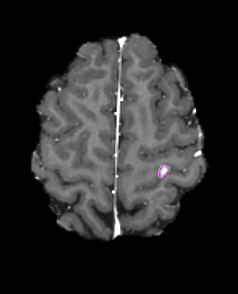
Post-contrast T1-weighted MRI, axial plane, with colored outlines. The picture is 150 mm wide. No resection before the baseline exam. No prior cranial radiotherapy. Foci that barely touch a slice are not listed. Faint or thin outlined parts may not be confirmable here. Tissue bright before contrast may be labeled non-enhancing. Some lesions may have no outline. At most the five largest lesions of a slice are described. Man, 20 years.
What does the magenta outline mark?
In the left frontoparietal region there is an enhancing nodule, 8 × 6 mm.